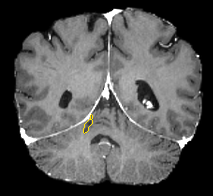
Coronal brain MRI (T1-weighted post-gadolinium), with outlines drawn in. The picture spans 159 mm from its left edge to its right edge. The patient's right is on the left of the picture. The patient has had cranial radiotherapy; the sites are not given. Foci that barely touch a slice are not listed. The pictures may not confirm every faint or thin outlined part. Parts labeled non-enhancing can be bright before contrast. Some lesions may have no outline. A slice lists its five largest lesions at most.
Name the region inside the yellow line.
Postoperative cavity in the right cerebellar hemisphere, 11 × 4 mm.